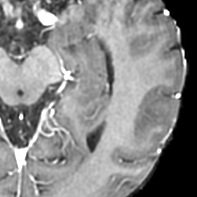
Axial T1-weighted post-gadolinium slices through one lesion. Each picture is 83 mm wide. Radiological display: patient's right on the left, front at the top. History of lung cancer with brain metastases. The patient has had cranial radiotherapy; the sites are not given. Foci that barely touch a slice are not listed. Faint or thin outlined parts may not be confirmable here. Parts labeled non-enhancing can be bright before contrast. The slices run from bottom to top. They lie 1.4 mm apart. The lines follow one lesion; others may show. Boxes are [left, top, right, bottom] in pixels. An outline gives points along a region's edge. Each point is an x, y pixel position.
Slice 1: the lesion has no outline here.
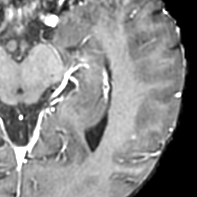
Slice 2: 2 mm, box [132, 135, 136, 139].
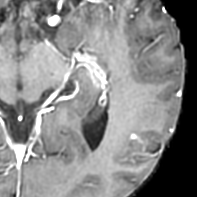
Slice 3: 10 × 7 mm in two parts, parts at box [129, 133, 142, 143] and box [141, 145, 146, 151].
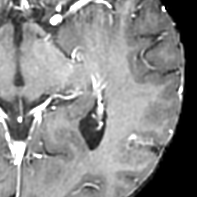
Slice 4: 13 × 8 mm, faint, outline 131,134 138,135 138,138 139,139 141,138 145,143 148,142 150,138 154,138 155,143 153,146 148,145 144,146 136,145 134,141 133,140 130,144 130,145 133,149 128,150 126,149 126,144 128,141 128,138.
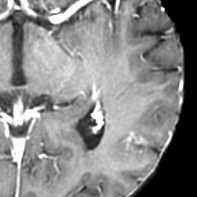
Slice 5: 9 × 8 mm, outline 130,130 133,130 135,132 135,135 138,138 140,136 146,138 147,143 143,143 137,145 135,143 134,139 133,138 131,141 131,145 128,149 126,148 127,143 125,141 125,138 127,138 129,136.
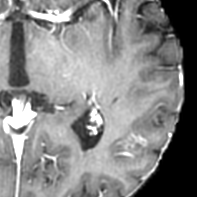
Slice 6: 10 × 6 mm, box [124, 134, 148, 149].
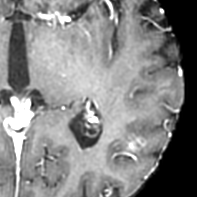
Slice 7: 9 × 6 mm, box [126, 138, 146, 153].
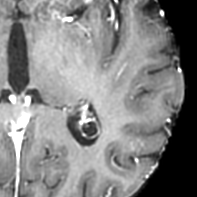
Slice 8: the lesion has no outline here.
- There is an enhancing lesion in the left temporoparietal region.
- Overall size: 13 × 8 mm axially, 8 mm craniocaudally; volume 0.20 mL.